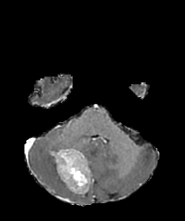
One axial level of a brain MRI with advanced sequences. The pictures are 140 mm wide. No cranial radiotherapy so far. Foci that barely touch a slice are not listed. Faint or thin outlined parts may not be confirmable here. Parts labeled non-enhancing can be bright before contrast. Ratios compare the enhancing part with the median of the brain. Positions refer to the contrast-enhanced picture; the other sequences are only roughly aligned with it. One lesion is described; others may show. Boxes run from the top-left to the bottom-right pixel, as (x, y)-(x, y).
Contrast-enhanced T1-weighted image.
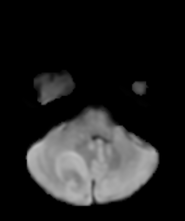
Diffusion-weighted image.
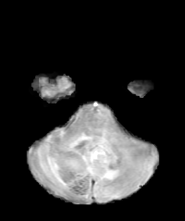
Susceptibility-weighted image.
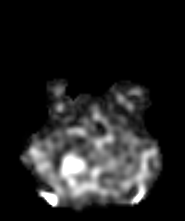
Arterial spin labeling perfusion image.
An enhancing mass in the right cerebellar hemisphere measures 42 × 27 mm. Position: box (51, 149)-(93, 196). There is no marked susceptibility signal loss in it. The ASL signal of the enhancing part is about 2.3 times that of brain.